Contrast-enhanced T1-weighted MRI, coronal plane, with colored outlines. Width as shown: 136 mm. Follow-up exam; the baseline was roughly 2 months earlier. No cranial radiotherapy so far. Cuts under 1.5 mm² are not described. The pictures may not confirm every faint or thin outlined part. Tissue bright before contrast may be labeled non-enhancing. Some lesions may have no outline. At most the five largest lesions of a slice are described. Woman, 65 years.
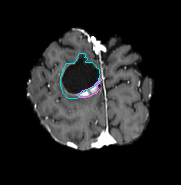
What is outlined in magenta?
In the right parieto-occipital region there is enhancing tissue at the cavity margin, 21 mm long and up to 5 mm thick.
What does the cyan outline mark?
A resection cavity of 35 × 28 mm lies in the right parieto-occipital region.